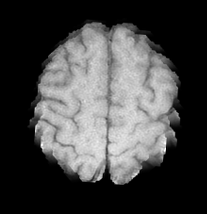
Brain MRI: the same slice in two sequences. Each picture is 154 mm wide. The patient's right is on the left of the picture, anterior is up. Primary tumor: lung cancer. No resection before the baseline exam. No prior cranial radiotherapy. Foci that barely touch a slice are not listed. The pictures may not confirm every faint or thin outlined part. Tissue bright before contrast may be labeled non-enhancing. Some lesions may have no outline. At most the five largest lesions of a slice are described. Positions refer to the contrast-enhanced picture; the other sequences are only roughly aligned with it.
Unenhanced T1-weighted image.
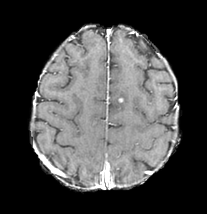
Post-contrast T1-weighted image.
- A metastasis in the left frontal lobe measures 6 × 5 mm.